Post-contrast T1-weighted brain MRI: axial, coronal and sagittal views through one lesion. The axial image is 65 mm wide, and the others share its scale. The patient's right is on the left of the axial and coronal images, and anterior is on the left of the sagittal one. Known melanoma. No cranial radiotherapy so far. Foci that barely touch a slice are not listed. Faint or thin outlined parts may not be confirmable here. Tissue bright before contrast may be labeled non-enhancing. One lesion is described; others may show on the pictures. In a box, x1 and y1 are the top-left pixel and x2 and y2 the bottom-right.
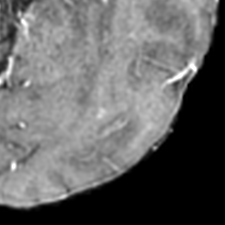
Axial: 4 mm, box x1=96 y1=108 x2=106 y2=121.
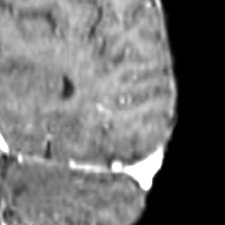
Coronal: 5 mm, faint, box x1=96 y1=97 x2=109 y2=113.
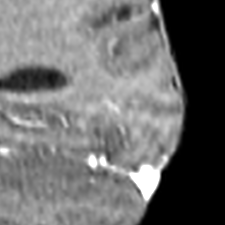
Sagittal: 6 × 5 mm, box x1=105 y1=96 x2=122 y2=113.
- There is an enhancing nodule in the left temporo-occipital region.
- It measures 4 mm in the axial plane and 5 mm in total height, with a volume of 0.03 mL.